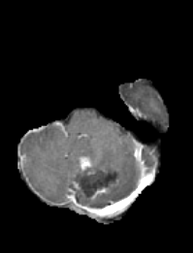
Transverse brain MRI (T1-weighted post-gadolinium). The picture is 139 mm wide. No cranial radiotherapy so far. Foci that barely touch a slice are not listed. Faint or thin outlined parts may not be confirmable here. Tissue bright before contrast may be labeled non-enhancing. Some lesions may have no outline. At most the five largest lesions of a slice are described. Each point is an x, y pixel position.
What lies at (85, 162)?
There is enhancing tissue at the cavity margin in the left medial cerebellum, measuring 16 × 11 mm in two parts.